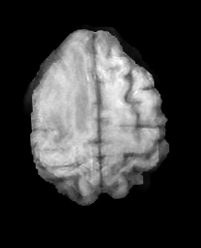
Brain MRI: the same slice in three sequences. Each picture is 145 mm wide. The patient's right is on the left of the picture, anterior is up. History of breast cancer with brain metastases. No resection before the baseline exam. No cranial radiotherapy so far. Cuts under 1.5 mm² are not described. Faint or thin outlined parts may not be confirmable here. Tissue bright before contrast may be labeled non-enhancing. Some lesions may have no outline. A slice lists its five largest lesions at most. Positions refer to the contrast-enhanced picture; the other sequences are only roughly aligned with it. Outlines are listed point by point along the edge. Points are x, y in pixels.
Unenhanced T1-weighted image.
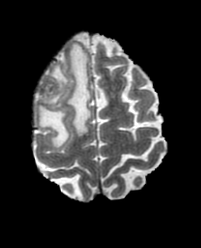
T2-weighted image.
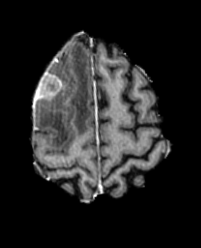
Contrast-enhanced T1-weighted image.
There is an enhancing lesion in the right frontal lobe, measuring 50 × 19 mm. T2/FLAIR-bright signal around it, in keeping with edema, spans 78 × 40 mm. Location in the picture: outline (52, 61) (54, 61) (54, 64) (50, 69) (50, 73) (57, 75) (62, 80) (64, 87) (51, 101) (42, 100) (37, 102) (36, 104) (37, 108) (36, 109) (37, 110) (36, 113) (36, 128) (34, 128) (33, 125) (33, 110) (32, 109) (33, 98) (36, 93) (36, 89) (38, 87) (38, 84) (42, 75) (45, 72) (48, 65).